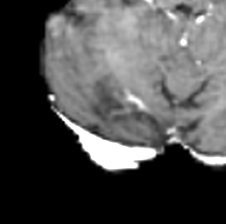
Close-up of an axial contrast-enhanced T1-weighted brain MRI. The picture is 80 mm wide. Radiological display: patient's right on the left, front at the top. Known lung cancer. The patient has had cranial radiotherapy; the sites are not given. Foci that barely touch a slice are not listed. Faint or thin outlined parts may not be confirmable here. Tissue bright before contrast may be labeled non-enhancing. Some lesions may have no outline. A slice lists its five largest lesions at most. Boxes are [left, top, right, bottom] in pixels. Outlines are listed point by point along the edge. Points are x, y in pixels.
- Postoperative cavity in the right cerebellar hemisphere, 16 × 13 mm. Position: parts at box [90, 75, 124, 120] and outline 130,100 133,100 138,107 143,108 146,112 151,114 154,118 161,122 162,125 160,128 162,131 156,132 156,129 153,126 150,126 150,123 147,120 143,119 136,120 132,118 128,120 113,122 113,114 128,114 130,112 130,108 128,106 128,101.
- There is enhancing tissue at the cavity margin over the right cerebellar hemisphere, measuring 15 mm long and up to 4 mm thick. Location in the picture: box [110, 87, 150, 114].